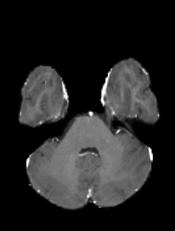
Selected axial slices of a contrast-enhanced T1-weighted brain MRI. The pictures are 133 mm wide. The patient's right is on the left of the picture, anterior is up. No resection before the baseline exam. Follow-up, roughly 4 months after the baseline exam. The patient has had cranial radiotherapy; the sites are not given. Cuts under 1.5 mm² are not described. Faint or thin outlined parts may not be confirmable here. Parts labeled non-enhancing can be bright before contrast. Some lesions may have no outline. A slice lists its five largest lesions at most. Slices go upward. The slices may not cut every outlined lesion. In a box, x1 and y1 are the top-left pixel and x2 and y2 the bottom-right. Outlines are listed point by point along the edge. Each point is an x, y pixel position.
Slice 1: No metastasis recorded here.
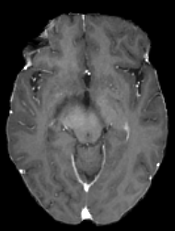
Slice 2: No metastasis recorded here.
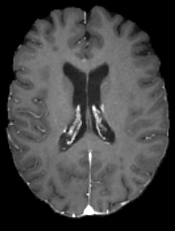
Slice 3: No metastasis is outlined at this level.
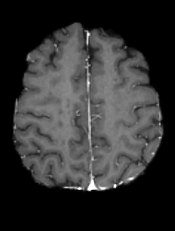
Slice 4: No lesion marked on this slice.
- No enhancing metastasis is recorded on this study.